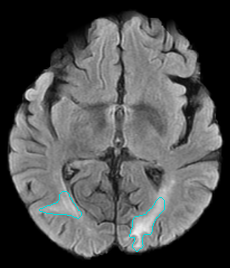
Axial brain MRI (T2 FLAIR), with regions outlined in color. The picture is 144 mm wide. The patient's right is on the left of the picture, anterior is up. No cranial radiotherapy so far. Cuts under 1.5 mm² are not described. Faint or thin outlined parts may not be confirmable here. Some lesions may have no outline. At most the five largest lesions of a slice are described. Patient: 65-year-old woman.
Cyan: FLAIR-bright signal (edema).